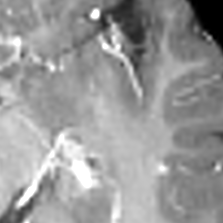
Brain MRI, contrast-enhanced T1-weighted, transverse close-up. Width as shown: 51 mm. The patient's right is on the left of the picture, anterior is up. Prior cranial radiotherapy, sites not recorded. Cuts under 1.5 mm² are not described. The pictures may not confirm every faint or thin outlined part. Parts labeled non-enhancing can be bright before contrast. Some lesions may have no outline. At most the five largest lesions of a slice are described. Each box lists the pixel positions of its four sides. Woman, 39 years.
{"lesion 1": "poorly enhancing lesion in the left temporal lobe, 4 mm; box left=154, top=160, right=170, bottom=176"}